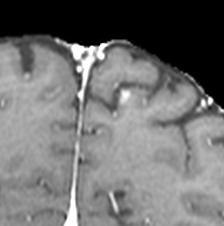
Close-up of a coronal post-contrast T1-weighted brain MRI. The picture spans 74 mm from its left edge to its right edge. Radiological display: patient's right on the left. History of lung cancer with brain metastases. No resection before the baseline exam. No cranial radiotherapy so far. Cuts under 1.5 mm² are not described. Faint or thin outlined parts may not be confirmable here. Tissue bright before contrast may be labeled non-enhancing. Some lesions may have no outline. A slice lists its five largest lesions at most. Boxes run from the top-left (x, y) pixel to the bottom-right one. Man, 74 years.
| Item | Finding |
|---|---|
| Lesion 1 | enhancing lesion in the left parietal lobe, 6 × 4 mm; box (118, 88) to (133, 103) |